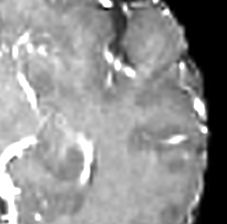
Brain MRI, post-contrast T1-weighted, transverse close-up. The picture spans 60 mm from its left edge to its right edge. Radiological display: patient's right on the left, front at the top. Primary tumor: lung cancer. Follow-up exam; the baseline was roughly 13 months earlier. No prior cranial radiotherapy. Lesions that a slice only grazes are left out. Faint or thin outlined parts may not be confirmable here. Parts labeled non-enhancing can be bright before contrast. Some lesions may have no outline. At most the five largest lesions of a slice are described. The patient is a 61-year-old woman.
- In the left temporal lobe there is an enhancing lesion, 2 mm.